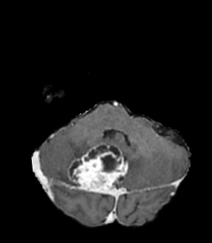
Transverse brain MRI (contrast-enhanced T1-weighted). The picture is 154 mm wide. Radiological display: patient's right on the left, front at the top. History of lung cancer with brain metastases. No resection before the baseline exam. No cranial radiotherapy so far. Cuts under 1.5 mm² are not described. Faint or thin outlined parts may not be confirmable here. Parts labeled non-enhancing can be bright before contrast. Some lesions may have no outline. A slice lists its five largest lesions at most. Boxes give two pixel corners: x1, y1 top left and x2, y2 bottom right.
There is an enhancing mass in the medial cerebellum, mostly on the right, measuring 46 × 37 mm. It is partly non-enhancing. Position: box x1=67 y1=143 x2=129 y2=193.